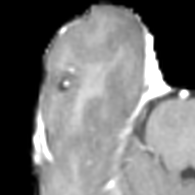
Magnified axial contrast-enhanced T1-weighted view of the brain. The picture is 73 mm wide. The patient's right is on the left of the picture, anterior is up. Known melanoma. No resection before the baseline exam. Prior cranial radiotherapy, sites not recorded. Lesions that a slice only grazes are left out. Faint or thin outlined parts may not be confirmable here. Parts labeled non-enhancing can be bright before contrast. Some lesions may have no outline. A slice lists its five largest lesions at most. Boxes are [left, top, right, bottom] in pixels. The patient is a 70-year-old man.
- An enhancing nodule, 3 mm, lies in the right temporal lobe. In the picture: box [63, 80, 70, 88].
- A faint lesion, 3 mm, lies in the right temporal lobe. In the picture: box [69, 67, 75, 74].